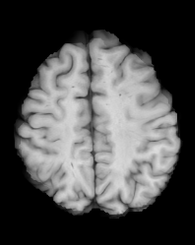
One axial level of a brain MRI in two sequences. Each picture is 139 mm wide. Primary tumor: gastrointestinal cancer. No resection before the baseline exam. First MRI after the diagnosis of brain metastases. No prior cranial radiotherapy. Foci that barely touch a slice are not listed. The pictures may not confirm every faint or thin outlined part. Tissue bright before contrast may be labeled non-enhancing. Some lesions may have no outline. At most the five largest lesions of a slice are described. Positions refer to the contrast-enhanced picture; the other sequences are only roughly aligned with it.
Pre-contrast T1-weighted image.
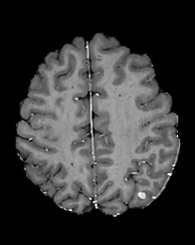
T1-weighted post-gadolinium image.
There is an enhancing nodule in the left parieto-occipital region, measuring 7 × 6 mm.